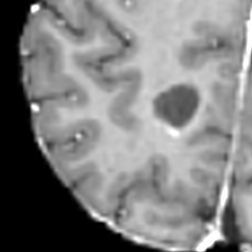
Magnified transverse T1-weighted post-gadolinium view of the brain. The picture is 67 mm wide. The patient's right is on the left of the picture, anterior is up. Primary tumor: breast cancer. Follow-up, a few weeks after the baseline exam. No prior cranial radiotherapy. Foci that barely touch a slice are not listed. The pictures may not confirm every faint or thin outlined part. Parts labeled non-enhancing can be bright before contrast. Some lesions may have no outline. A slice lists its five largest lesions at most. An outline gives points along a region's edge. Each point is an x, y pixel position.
Findings: A resection cavity of 13 × 11 mm lies in the right cerebral hemisphere. Position: outline 175,84 189,84 198,93 195,115 180,127 168,124 153,110 154,99 170,91. In the right cerebral hemisphere there is enhancing tissue at the cavity margin, 13 mm long and up to 3 mm thick. Its enhancement is faint at this level. Location in the picture: outline 200,101 201,117 198,126 189,134 172,137 163,129 156,126 155,119 157,116 176,126 186,123 189,117 195,113. Enhancement along the surgical cavity in the right parietal lobe measures 5 × 2 mm. Its enhancement is faint at this level. In the picture: outline 175,82 180,82 180,84 176,84 174,86 174,89 171,92 163,92 162,91 163,86 165,84 173,84.
Impression: Enhancement along the surgical cavity in the right cerebral hemisphere.